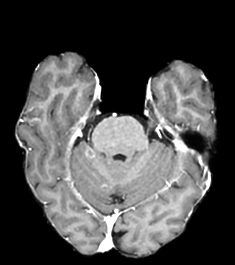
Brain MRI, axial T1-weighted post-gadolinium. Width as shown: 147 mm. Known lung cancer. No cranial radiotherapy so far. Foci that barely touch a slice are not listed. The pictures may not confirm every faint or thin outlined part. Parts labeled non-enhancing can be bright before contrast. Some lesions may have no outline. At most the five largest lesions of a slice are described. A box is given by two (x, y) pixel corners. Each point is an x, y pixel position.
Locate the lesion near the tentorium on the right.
Box (85, 147)-(96, 159).
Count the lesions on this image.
Three: 16 × 13 mm in the right temporal lobe, 8 × 7 mm near the tentorium on the right and 5 mm in the right medial cerebellum.
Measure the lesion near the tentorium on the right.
About 8 × 7 mm.